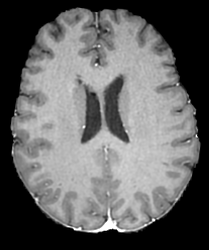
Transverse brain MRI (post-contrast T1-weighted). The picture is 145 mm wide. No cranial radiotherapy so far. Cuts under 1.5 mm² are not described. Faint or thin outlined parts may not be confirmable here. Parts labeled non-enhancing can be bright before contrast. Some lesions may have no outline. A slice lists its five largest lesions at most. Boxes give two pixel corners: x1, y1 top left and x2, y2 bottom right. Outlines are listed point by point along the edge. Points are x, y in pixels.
A sheet-like enhancing lesion over the right parieto-occipital region measures 51 mm from end to end in two parts. Position: parts at outline 35,199 39,204 46,209 52,216 54,216 69,226 74,226 78,229 86,230 80,232 77,230 73,230 70,227 64,226 57,221 55,221 36,204 and outline 92,229 95,230 94,233 90,233 88,231. A plaque-like enhancing deposit over the left parieto-occipital region measures 62 mm from end to end in five parts. In the picture: largest parts at outline 151,221 152,223 148,226 142,229 139,229 134,232 121,232 122,229 131,229 132,228 138,228 140,226 143,226 145,224 147,224 and (169, 209) and (179, 196). A lesion, 2 mm, lies at the surface of the left parietal region. Its enhancement is faint at this level. Position: box x1=197 y1=155 x2=199 y2=158.